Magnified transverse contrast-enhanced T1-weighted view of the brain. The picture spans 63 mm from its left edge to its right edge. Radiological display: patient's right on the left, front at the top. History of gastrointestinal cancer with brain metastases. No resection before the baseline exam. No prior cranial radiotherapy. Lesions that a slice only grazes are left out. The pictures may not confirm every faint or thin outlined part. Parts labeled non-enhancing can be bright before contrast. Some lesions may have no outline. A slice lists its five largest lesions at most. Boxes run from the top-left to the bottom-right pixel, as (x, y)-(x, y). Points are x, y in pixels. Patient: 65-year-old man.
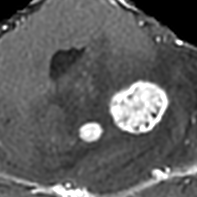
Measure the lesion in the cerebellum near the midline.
About 9 × 8 mm.
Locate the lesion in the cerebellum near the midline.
Box (78, 122)-(104, 144).
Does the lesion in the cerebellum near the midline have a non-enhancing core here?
No non-enhancing core is outlined in it.